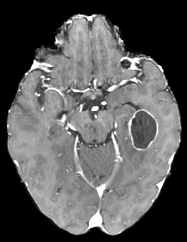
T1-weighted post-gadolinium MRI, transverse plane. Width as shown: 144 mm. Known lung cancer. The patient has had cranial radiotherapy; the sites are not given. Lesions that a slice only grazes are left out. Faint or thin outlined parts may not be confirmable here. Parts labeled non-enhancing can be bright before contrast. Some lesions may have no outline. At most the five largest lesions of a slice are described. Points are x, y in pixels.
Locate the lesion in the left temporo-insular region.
(143, 127).
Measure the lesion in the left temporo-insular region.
About 34 × 25 mm.